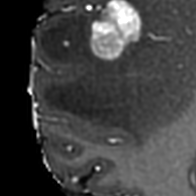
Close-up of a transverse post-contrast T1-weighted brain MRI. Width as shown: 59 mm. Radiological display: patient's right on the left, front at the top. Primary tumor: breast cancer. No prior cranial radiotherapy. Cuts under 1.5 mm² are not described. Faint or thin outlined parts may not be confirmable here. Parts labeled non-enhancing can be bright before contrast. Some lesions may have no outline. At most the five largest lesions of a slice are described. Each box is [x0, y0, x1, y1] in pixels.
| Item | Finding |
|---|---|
| Lesion 1 | metastasis in the right frontal lobe, 2 mm; box [62, 40, 69, 46] |
| Lesion 2 | enhancing metastasis in the right frontal lobe, 20 × 16 mm in the part shown; box [88, 0, 144, 62] |